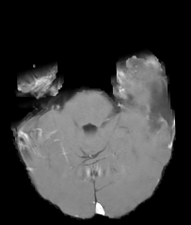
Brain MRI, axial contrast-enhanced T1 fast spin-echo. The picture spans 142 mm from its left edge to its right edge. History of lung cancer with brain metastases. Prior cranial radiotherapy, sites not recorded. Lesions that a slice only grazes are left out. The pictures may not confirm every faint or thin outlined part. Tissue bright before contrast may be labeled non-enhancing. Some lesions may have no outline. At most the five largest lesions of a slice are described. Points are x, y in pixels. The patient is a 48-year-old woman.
- A resection cavity of 41 × 22 mm lies in the left temporal lobe. Position: (160, 100).